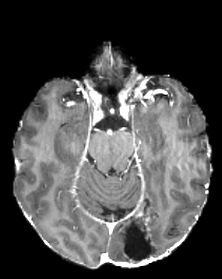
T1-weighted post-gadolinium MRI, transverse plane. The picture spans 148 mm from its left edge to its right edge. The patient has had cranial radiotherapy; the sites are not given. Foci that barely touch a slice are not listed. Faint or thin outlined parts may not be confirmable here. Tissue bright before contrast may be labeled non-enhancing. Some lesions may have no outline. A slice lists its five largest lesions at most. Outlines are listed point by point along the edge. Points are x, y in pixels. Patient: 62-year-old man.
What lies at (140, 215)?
Near the tentorium on the left there is enhancement along the surgical cavity, 11 × 6 mm.
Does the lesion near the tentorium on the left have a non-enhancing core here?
No non-enhancing core is outlined in it.
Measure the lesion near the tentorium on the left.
About 11 × 6 mm.